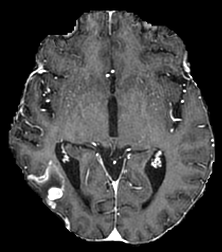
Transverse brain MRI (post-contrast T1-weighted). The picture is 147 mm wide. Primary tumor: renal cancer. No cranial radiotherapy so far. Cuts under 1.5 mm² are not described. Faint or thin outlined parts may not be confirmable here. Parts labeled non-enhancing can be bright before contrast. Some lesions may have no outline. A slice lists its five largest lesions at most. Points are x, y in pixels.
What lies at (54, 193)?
Enhancing tissue at the cavity margin, 32 × 21 mm in three parts, lies in the right cerebral hemisphere.